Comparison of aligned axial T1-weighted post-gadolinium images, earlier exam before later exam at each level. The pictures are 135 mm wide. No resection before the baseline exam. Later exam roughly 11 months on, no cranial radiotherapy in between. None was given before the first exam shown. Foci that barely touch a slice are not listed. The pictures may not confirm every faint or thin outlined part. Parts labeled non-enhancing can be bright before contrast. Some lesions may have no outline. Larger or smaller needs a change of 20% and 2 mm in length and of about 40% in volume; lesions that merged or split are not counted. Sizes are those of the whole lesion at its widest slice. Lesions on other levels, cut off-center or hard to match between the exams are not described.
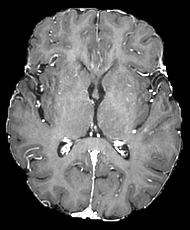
Level 1, earlier: no lesion outlined.
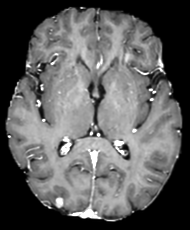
Level 1, later: the lesion in the right parieto-occipital region is new, measuring 10 mm.
Findings: Among the lesions described: one new.
Impression: New lesion in the right parieto-occipital region.